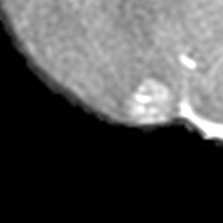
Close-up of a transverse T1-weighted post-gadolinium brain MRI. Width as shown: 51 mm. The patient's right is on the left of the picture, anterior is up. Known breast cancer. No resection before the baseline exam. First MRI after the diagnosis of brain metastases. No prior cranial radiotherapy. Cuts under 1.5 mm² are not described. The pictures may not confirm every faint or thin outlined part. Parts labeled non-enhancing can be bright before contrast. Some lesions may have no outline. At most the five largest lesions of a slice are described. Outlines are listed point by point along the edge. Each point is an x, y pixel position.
Findings: A metastasis in the right cerebellar hemisphere measures 11 × 10 mm. Location in the picture: outline 147,77 170,89 170,108 160,124 141,124 127,107 130,95.
Impression: Enhancing lesion in the right cerebellar hemisphere.